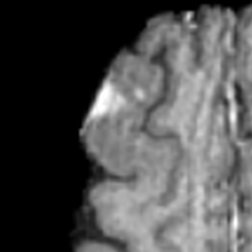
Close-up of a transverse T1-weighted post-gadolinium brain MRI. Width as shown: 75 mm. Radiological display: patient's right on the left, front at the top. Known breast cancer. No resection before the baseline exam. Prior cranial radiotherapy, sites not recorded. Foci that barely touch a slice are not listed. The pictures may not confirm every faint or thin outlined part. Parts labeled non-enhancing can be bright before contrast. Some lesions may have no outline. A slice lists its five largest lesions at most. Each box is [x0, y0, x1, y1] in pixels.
{"lesion 1": "enhancing lesion in the right frontal lobe, 14 × 11 mm; box [89, 80, 129, 121]", "lesion 2": "enhancing lesion in the right frontal lobe, 5 × 4 mm; box [133, 89, 148, 103]"}